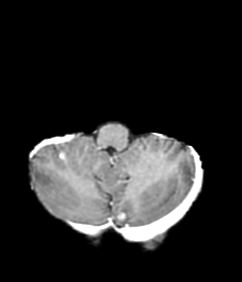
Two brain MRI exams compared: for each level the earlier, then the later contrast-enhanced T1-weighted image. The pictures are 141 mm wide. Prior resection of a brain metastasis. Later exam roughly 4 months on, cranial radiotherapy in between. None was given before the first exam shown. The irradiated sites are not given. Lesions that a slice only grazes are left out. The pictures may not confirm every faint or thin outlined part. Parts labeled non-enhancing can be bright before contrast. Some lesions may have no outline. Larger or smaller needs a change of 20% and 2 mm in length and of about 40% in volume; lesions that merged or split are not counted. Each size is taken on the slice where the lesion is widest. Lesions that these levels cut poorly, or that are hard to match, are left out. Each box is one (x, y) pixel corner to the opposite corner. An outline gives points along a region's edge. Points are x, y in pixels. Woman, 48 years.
Level 1, earlier: lesion in the cerebellum near the midline, 8 mm, outline 119,213 124,213 126,216 126,219 122,222 116,219; lesion in the right cerebellar hemisphere, 6 mm, outline 61,151 66,154 65,162 60,159.
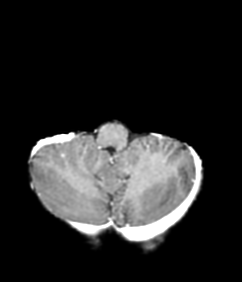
Level 1, later: the lesion in the cerebellum near the midline decreased from 8 to 5 mm (volume 0.14 to 0.03 mL), box (120, 213) to (125, 221); the lesion in the right cerebellar hemisphere measures 4 mm against 6 mm before (volume 0.07 to 0.03 mL), box (61, 153) to (66, 158).
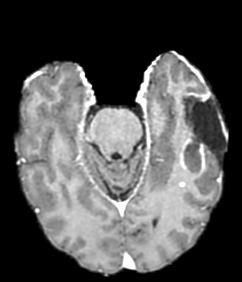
Level 2, earlier: enhancement along the surgical cavity in the left temporal lobe, 49 mm, parts at outline 188,138 192,140 186,147 184,152 184,159 189,171 185,171 181,165 179,155 183,149 183,144 and outline 192,92 204,94 207,94 209,92 210,97 203,102 202,98 189,95 and outline 201,144 205,145 204,150 206,153 206,169 204,172 201,172 201,165 202,164 202,156 200,152; lesion in the left temporal lobe, 5 mm, box (180, 182) to (186, 187).
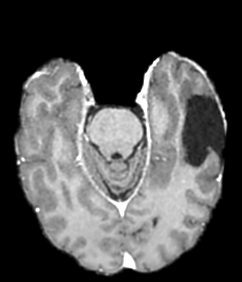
Level 2, later: the enhancement along the surgical cavity in the left temporal lobe is no longer outlined (previously 49 mm); the lesion in the left temporal lobe is smaller: 2 mm, previously 5 mm (volume 0.07 to 0.005 mL), box (183, 180) to (186, 183).
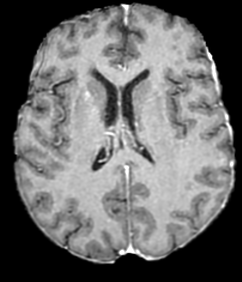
Level 3, earlier: lesion in the right subinsular region, 6 mm, outline 86,90 90,91 91,96 85,100 86,98 84,93.
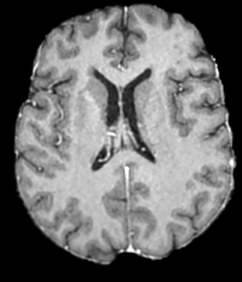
Level 3, later: the lesion in the right subinsular region is not outlined any more (6 mm before).
{"changes": "two smaller, two no longer outlined"}